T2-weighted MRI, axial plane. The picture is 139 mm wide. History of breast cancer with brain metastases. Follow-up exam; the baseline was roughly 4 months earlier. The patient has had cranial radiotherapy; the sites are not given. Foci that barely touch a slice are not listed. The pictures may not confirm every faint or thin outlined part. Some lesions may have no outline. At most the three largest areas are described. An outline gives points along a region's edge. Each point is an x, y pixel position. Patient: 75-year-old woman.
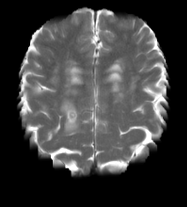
Findings: A lesion of 6 × 4 mm in the right frontal lobe has surrounding bright signal, in keeping with edema, over 26 × 15 mm. Extent of the bright signal: outline 67,101 73,102 77,107 78,111 80,112 80,124 81,125 80,130 77,133 72,134 70,136 65,134 66,119 62,115 62,113 60,112 60,108 62,106 62,104.
Impression: Perilesional edema or treatment change.